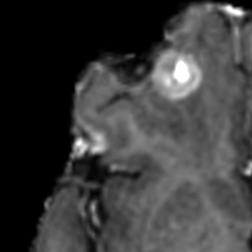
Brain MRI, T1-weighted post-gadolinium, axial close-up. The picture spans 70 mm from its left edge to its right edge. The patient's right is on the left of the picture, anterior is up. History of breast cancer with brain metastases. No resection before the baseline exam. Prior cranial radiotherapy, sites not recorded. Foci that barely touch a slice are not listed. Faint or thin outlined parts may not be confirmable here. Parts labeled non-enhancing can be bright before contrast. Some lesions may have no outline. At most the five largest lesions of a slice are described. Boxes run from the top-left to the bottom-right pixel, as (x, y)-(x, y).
A metastasis, 16 × 15 mm, lies in the right frontal lobe. A small part of it does not enhance. Location in the picture: box (150, 47)-(203, 102).